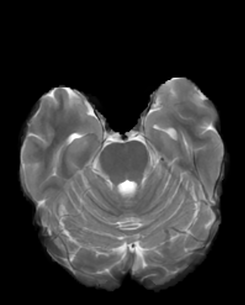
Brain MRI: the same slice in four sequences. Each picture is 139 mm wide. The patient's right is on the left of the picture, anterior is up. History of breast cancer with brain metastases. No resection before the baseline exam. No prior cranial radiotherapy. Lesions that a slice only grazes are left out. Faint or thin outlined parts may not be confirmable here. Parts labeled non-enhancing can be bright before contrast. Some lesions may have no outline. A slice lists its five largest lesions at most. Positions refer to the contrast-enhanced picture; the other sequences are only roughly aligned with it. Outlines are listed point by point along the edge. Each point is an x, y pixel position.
T2-weighted image.
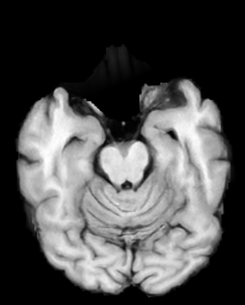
Unenhanced T1-weighted image.
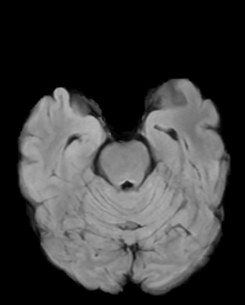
FLAIR image.
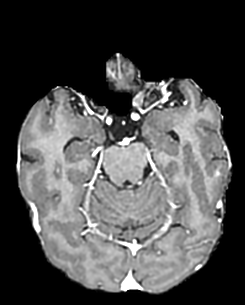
T1-weighted post-gadolinium image.
An enhancing nodule, 5 × 4 mm, lies in the left temporal lobe. No surrounding edema is seen on this slice. Position: outline 216,168 222,172 218,179 212,176.